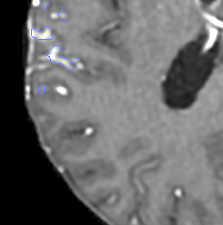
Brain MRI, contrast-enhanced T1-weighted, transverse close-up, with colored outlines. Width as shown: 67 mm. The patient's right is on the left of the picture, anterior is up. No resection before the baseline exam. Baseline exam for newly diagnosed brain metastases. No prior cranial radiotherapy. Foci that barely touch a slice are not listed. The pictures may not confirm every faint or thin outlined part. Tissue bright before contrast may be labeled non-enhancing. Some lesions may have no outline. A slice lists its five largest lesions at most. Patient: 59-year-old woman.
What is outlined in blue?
An enhancing mass, 22 × 12 mm in four parts in the part shown, lies in the right cerebral hemisphere. In the right temporoparietal region there is a lesion, 2 mm. It barely stands out from the surrounding brain here.